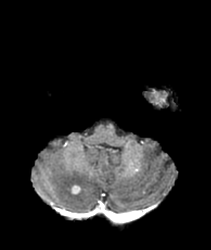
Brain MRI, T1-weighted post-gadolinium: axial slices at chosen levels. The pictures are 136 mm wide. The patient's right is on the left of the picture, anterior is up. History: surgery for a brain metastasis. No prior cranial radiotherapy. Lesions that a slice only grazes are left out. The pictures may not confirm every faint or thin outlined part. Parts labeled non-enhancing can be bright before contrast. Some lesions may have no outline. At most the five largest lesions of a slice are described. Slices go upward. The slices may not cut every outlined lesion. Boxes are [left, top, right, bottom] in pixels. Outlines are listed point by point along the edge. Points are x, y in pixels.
Slice 1: Enhancing nodule in the right cerebellar hemisphere, 7 × 7 mm; enhancing metastasis in the left cerebellar hemisphere, 2 mm.
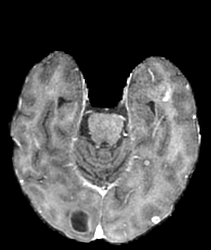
Slice 2: Largely non-enhancing lesion near the tentorium on the right, 19 × 16 mm, outline 74,208 83,208 91,215 91,233 75,234 70,230 68,216; enhancing lesion near the tentorium on the left, 3 mm; enhancing lesion near the tentorium on the left, 6 × 6 mm.
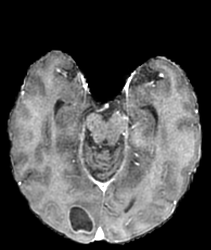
Slice 3: Largely non-enhancing lesion near the tentorium on the right, 23 × 18 mm, outline 74,205 83,206 90,211 96,223 94,233 74,234 71,232 66,222 66,213.
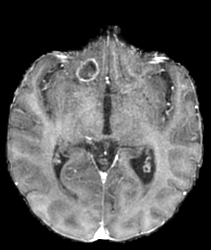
Slice 4: Ring-enhancing lesion in the right cerebral hemisphere, 18 × 15 mm; enhancing nodule in the left temporal lobe, 2 mm.
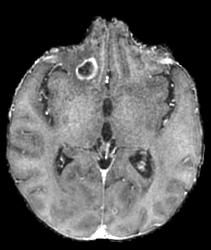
Slice 5: Ring-enhancing metastasis in the right cerebral hemisphere, 18 × 15 mm; poorly enhancing lesion in the left occipital lobe, 5 × 5 mm, outline 113,207 118,210 118,214 115,215 111,213.
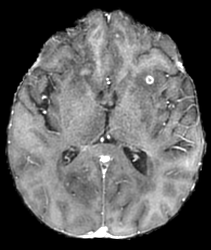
Slice 6: Enhancing lesion in the paramedian frontal region, 2 mm; enhancing nodule in the left subinsular region, 7 × 7 mm.
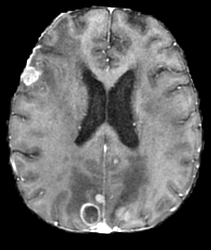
Slice 7: Enhancement along the surgical cavity in the right frontal lobe, 14 × 11 mm; ring-enhancing metastasis in the right parieto-occipital region, 24 × 16 mm; enhancing metastasis in the left cerebral hemisphere, 4 mm; enhancing metastasis in the left parieto-occipital region, 11 × 9 mm; surgical cavity in the right frontal lobe, 23 × 17 mm.
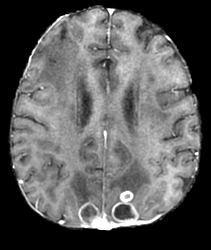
Slice 8: Enhancing tissue at the cavity margin in the right frontal lobe, 6 × 5 mm, outline 32,71 36,72 36,77 30,79 28,78 28,74; centrally non-enhancing metastasis in the right parieto-occipital region, 18 × 15 mm; centrally non-enhancing metastasis in the left parieto-occipital region, 23 × 18 mm.
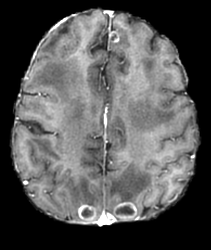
Slice 9: Ring-enhancing metastasis in the right parieto-occipital region, 14 × 12 mm; enhancing lesion in the paramedian frontal region, 9 × 7 mm; centrally non-enhancing metastasis in the left parieto-occipital region, 16 × 14 mm.
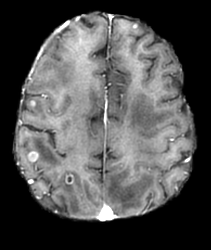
Slice 10: Enhancing lesion in the right parietal lobe, 9 × 8 mm; enhancing metastasis in the right frontal lobe, 6 × 5 mm; enhancing metastasis in the right parietal lobe, 7 × 7 mm; enhancing metastasis in the left frontal lobe, 4 mm.
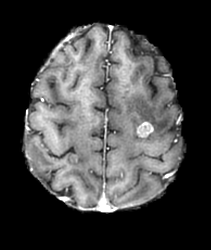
Slice 11: Enhancing nodule in the right frontoparietal region, 2 mm; lesion in the right frontoparietal region, 6 × 5 mm, outline 73,155 77,155 77,157 78,158 78,161 76,162 75,161 73,161 72,162 70,161 70,158; enhancing metastasis in the left frontal lobe, 12 × 11 mm.
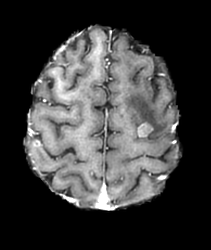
Slice 12: Enhancing metastasis in the right frontoparietal region, 6 × 6 mm; metastatic lesion in the left frontal lobe, 11 × 9 mm.
{"metastases on these slices": 21, "largest by volume": "24 × 16 mm in the right parieto-occipital region", "cavity": "in the right frontal lobe, 28 × 9 mm, with 0.85 mL of enhancing tissue at its margin"}